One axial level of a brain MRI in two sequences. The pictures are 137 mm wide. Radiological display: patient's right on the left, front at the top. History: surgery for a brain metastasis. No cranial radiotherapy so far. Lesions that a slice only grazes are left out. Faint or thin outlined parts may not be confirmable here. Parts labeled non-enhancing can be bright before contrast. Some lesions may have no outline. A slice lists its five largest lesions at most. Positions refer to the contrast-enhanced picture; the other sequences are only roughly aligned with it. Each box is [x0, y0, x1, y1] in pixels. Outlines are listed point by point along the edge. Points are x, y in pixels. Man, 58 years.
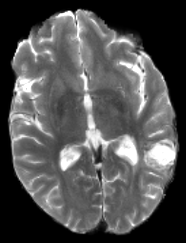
T2-weighted image.
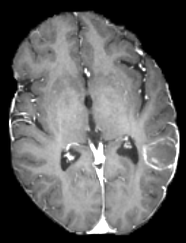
Contrast-enhanced T1-weighted image.
Findings: Postoperative cavity in the left temporal lobe, 26 × 22 mm. T2/FLAIR-bright signal of 27 × 15 mm, edema or treatment change, borders it. Position: box [142, 140, 175, 167]. In the left temporal lobe there is enhancing tissue at the cavity margin, 29 mm long and up to 4 mm thick. The same patch of bright signal touches it. Position: outline 166,136 174,138 176,144 176,160 174,168 167,169 163,171 156,171 153,169 148,168 141,155 141,150 143,148 147,149 147,159 152,165 162,167 171,165 174,162 175,148 174,144 171,141 166,140 163,141 162,143 157,144 156,146 151,146 150,147 146,146 150,141 157,140 160,137 165,137.
Impression: Enhancing tissue at the cavity margin in the left temporal lobe.